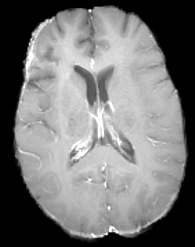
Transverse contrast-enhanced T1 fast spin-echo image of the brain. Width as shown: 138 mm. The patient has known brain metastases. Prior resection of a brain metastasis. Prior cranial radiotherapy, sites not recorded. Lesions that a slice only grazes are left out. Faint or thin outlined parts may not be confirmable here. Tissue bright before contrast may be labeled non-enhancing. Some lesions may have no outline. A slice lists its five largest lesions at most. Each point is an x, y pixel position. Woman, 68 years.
Findings: Postoperative cavity in the right frontal lobe, 18 × 16 mm. Position: (44, 57). There is enhancement along the surgical cavity in the right frontal lobe, measuring 18 × 11 mm in two parts. Its enhancement is faint at this level. Location in the picture: parts at (33, 65) and (51, 64).
Impression: Enhancing tissue at the cavity margin in the right frontal lobe.